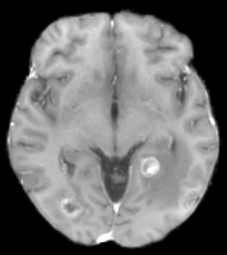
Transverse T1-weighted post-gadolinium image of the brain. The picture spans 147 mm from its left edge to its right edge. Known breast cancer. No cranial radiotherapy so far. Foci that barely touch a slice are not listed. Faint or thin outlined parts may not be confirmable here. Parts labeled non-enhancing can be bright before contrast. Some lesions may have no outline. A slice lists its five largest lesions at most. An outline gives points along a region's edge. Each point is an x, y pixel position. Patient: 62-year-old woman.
Two lesions are outlined on this slice. A faint lesion in the right temporo-occipital region measures 15 × 13 mm. Position: outline 73,197 80,203 81,211 76,217 68,217 59,209 59,203 62,199. An enhancing lesion, 15 × 14 mm, lies near the tentorium on the left. A rim of enhancement surrounds a non-enhancing core. Location in the picture: outline 148,156 155,156 159,160 160,170 156,176 145,177 140,172 140,158.